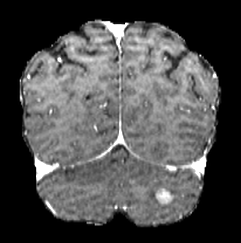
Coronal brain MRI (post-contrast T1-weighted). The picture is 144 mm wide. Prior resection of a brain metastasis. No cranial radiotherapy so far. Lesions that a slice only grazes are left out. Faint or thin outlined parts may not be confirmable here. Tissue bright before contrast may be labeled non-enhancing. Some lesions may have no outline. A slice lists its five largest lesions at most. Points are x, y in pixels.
An enhancing metastasis, 11 × 10 mm, lies in the left cerebellar hemisphere. Position: (163, 195).